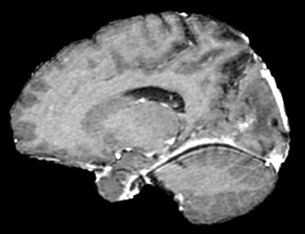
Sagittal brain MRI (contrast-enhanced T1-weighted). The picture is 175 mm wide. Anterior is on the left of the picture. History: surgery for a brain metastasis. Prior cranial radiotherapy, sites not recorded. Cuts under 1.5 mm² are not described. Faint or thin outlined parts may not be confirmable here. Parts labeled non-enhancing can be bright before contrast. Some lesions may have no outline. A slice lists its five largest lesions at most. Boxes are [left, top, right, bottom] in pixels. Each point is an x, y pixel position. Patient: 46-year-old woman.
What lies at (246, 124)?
Enhancement along the surgical cavity, 12 mm long and up to 5 mm thick, lies in the right parieto-occipital region.
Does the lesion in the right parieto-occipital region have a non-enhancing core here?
No non-enhancing core is outlined in it.